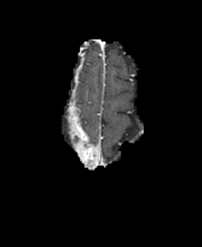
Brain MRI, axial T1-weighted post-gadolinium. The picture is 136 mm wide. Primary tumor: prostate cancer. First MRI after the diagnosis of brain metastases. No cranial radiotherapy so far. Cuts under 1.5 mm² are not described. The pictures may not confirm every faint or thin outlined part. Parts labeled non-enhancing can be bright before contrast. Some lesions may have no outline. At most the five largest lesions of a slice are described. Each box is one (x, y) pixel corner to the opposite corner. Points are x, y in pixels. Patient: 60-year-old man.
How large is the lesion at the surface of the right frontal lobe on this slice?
About 4 mm.
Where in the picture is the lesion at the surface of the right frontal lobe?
Box (85, 42) to (90, 46).